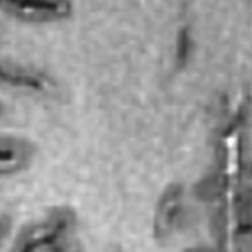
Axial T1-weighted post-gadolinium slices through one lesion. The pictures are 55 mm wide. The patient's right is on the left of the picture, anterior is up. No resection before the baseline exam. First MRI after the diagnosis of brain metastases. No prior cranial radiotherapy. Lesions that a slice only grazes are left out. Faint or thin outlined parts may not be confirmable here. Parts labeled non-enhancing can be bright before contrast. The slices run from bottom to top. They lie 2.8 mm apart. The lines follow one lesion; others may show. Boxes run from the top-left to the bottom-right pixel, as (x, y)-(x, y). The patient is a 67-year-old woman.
Slice 1: the lesion has no outline here.
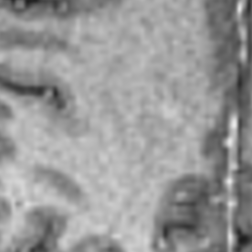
Slice 2: 4 mm, faint, box (163, 101)-(177, 119).
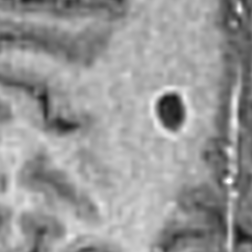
Slice 3: 14 × 12 mm, with a non-enhancing core, box (144, 83)-(196, 141).
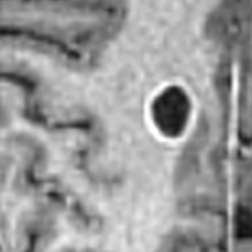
Slice 4: 16 × 14 mm, with a non-enhancing core, box (141, 76)-(199, 148).
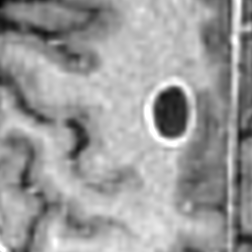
Slice 5: 16 × 13 mm, with a non-enhancing core, box (141, 76)-(196, 148).
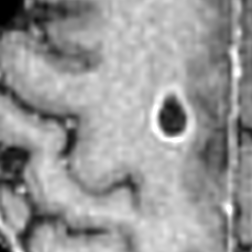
Slice 6: 14 × 10 mm, with a non-enhancing core, box (150, 83)-(196, 148).
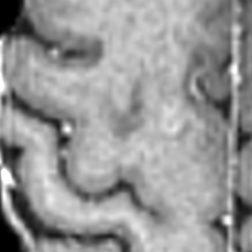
Slice 7: 6 × 6 mm, faint, box (163, 105)-(185, 132).
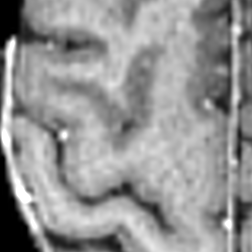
Slice 8: the lesion has no outline here.
The images show a centrally non-enhancing metastasis in the right frontoparietal region. Overall size: 16 × 14 mm axially, 15 mm craniocaudally; volume 1.6 mL. About 43% of the lesion does not enhance.